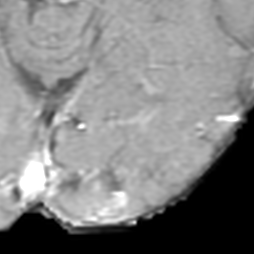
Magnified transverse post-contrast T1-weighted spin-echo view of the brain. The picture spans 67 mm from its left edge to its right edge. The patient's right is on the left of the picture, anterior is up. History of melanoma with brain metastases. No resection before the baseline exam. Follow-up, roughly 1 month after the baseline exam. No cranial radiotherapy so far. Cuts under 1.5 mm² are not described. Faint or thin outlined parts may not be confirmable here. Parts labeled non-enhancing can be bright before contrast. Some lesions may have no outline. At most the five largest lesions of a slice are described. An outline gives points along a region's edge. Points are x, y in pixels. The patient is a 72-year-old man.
{"lesion 1": "metastatic lesion in the left occipital lobe, 10 × 5 mm, with a part labeled non-enhancing; outline 114,189 126,190 129,201 125,208 113,208 107,218 101,218 100,211 114,201"}